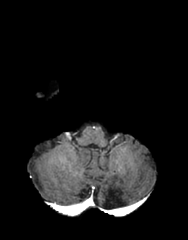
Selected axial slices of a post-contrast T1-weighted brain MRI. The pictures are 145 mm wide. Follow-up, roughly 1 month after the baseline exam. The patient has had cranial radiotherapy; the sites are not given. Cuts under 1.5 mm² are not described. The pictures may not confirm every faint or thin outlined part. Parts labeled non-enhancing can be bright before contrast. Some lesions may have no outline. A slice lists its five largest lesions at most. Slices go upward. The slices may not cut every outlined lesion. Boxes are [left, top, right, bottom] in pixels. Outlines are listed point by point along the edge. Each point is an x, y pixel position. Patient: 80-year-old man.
Slice 1: No metastasis recorded here.
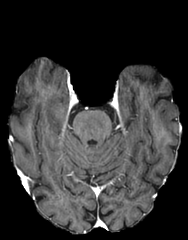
Slice 2: No lesion marked on this slice.
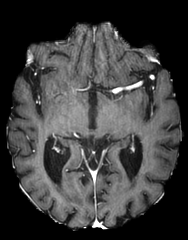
Slice 3: No metastasis recorded here.
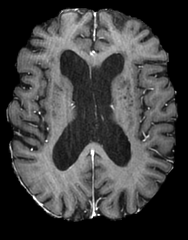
Slice 4: No metastasis is outlined at this level.
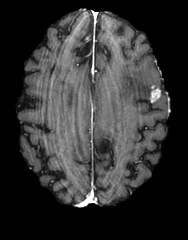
Slice 5: Sheet-like enhancing lesion over the left frontal region, 45 mm from end to end in three parts, parts at box [149, 85, 161, 103] and outline 154,59 157,60 157,65 160,67 160,69 162,72 162,77 164,78 164,81 162,81 160,78 160,74 156,68 156,66 155,65 155,62 and box [166, 91, 170, 116].
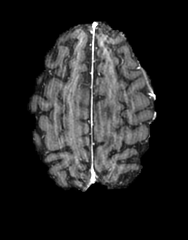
Slice 6: Thin, surface-based enhancing metastasis over the left frontal region, 41 mm from end to end in two parts, parts at outline 141,69 144,69 147,74 147,79 149,80 149,83 151,85 151,87 154,91 153,92 156,95 156,99 149,96 149,92 147,90 147,85 145,82 145,79 143,75 143,71 and box [153, 112, 157, 121].
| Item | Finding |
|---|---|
| Metastasis | single, 45 × 16 mm over the left frontal region, 3.0 mL |